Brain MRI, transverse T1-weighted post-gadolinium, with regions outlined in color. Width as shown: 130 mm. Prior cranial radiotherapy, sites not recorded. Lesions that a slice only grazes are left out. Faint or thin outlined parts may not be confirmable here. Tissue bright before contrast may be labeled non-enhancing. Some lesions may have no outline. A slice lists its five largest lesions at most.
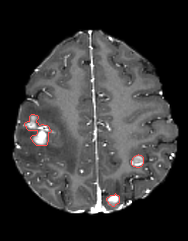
Red: tumor.
Findings: Three lesions are outlined on this slice. An enhancing metastasis, 23 × 15 mm, lies in the right frontoparietal region. In the left parieto-occipital region there is a metastasis, 9 × 8 mm. In the left parietal lobe there is an enhancing nodule, 9 × 8 mm.